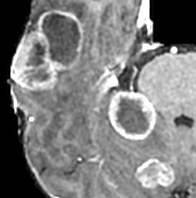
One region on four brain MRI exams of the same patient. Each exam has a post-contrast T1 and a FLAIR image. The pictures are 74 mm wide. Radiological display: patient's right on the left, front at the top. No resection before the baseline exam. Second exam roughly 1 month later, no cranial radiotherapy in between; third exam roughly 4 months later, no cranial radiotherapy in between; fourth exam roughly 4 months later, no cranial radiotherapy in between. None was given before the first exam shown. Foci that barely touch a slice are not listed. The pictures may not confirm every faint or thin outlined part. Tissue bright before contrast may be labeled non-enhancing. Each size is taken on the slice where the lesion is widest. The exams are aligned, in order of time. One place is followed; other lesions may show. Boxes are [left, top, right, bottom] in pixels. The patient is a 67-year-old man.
First exam: 22 × 17 mm, 3.6 mL, box [108, 90, 157, 140].
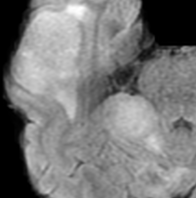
First exam, FLAIR: edema 16 × 11 mm at this level.
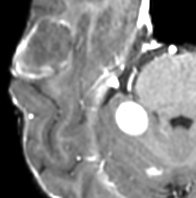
Second exam: 15 × 13 mm, 1.7 mL, box [114, 103, 149, 138].
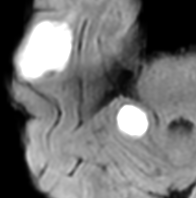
Second exam, FLAIR: no edema outlined at this level.
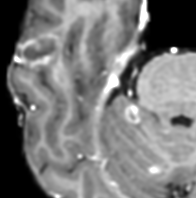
Third exam: 8 × 7 mm, 0.19 mL, box [123, 105, 140, 125].
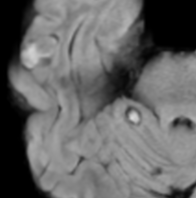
Third exam, FLAIR: no edema outlined at this level.
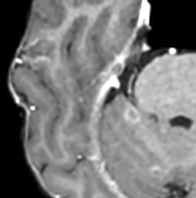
Fourth exam: 8 × 7 mm, 0.16 mL, box [123, 105, 142, 124].
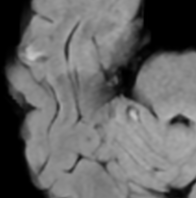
Fourth exam, FLAIR: no edema outlined at this level.
A metastasis near the tentorium on the right is followed. On the second exam, it is smaller: 15 mm, previously 22 mm (volume 3.6 to 1.7 mL). On the third exam, it decreased from 15 to 8 mm (volume 1.7 to 0.19 mL). On the fourth exam, it measures 8 mm, previously 8 mm (volume 0.19 to 0.16 mL).